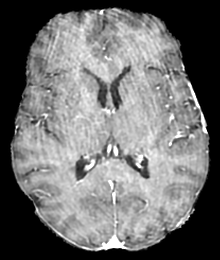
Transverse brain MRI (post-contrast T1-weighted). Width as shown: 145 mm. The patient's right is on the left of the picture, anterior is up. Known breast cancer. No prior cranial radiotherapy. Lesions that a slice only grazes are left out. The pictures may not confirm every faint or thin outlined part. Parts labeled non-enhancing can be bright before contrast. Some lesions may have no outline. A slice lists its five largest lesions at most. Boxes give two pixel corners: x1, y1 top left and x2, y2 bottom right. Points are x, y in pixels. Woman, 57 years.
- Three lesions are outlined on this slice.
- There is a poorly enhancing lesion in the right temporoparietal region, measuring 6 × 2 mm. Position: box x1=20 y1=182 x2=24 y2=190.
- A thin, surface-based enhancing metastasis, 51 mm from end to end in three parts, lies over the right parieto-occipital region. Location in the picture: parts at (37, 210) and box x1=79 y1=246 x2=90 y2=249 and box x1=94 y1=248 x2=100 y2=251.
- A thin, surface-based enhancing metastasis, 4 mm, lies over the left parieto-occipital region. It is faint on this slice. Location in the picture: box x1=156 y1=240 x2=161 y2=243.